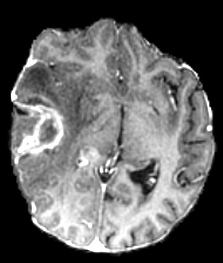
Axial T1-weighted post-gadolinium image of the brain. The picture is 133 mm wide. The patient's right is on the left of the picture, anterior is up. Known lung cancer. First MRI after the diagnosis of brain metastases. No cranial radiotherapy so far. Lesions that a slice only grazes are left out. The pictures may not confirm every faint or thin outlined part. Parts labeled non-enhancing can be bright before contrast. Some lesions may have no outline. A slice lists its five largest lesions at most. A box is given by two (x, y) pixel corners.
{"cavity": "in the right cerebral hemisphere, 37 × 33 mm; box (15, 103)-(63, 158)", "lesion 1": "enhancing nodule on the right, 11 × 10 mm; box (85, 146)-(101, 165)"}